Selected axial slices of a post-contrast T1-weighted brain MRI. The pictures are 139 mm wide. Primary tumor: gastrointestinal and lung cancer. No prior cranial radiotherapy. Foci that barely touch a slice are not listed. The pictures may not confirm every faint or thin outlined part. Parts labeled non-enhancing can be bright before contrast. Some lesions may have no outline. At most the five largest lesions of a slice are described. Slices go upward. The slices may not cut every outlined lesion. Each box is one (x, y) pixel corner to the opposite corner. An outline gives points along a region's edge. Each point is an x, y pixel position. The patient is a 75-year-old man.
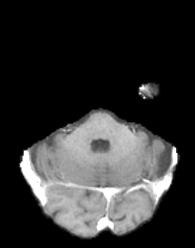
Slice 1: No lesion marked on this slice.
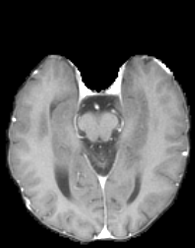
Slice 2: No metastasis recorded here.
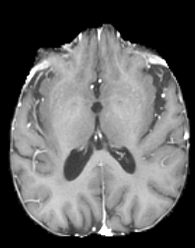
Slice 3: No metastasis recorded here.
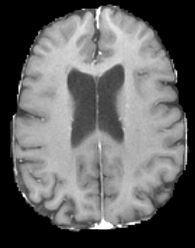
Slice 4: No metastasis recorded here.
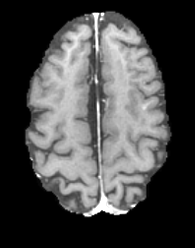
Slice 5: Enhancing metastasis in the left frontal lobe, 4 mm.
Findings: One metastasis of 4 mm (0.02 mL) lies in the left frontal lobe.